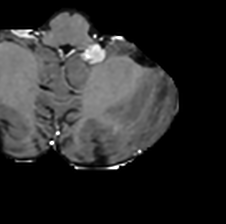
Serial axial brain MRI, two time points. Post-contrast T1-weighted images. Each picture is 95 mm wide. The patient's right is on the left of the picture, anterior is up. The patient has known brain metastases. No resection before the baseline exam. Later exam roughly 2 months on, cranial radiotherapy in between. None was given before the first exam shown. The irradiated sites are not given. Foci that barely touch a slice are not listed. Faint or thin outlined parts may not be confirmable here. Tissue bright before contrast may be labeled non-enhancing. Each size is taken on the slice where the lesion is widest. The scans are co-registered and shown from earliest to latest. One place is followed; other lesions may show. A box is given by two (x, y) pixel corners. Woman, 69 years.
First exam: 12 × 10 mm, 0.39 mL, box (81, 43)-(106, 65).
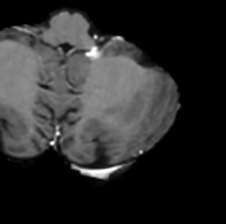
Second exam: 8 × 6 mm, 0.12 mL, box (86, 46)-(103, 61).
A lesion in the left posterior fossa is followed. On the second exam, it has shrunk from 12 to 8 mm (volume 0.39 to 0.12 mL).